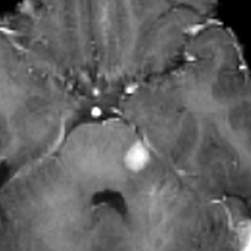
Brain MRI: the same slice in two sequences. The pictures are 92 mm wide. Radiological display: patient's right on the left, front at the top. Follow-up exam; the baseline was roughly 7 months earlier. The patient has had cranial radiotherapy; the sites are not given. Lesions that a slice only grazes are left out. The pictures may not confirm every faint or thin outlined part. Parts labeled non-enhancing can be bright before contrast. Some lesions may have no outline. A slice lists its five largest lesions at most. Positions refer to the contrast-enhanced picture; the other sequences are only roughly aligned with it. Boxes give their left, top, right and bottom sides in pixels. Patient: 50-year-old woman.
T1-weighted post-gadolinium image.
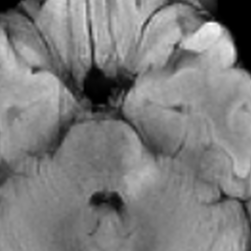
FLAIR image.
Findings: In the left side of the brainstem there is an enhancing lesion, 12 × 10 mm. Edema of 5 × 3 mm is outlined next to it on this slice. In the picture: box left=124, top=139, right=149, bottom=172.
Impression: Metastatic lesion in the left side of the brainstem.